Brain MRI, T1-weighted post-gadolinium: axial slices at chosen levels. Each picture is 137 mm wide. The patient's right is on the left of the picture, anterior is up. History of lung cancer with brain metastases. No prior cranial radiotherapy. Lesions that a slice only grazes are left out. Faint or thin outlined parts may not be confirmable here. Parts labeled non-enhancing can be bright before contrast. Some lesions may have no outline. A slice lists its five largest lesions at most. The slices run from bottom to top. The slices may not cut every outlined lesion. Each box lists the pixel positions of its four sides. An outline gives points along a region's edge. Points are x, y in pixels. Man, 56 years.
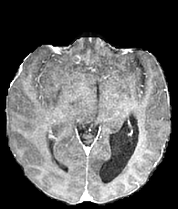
Slice 1: Enhancing nodule in the right frontal lobe, 7 × 6 mm, box left=73, top=56, right=80, bottom=64.
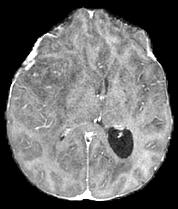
Slice 2: Surgical cavity in the right fronto-insular region, 9 × 6 mm; box left=27, top=59, right=37, bottom=68.
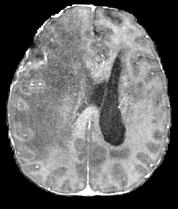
Slice 3: Enhancing tissue at the cavity margin in the right frontal lobe, 17 × 8 mm in two parts, parts at outline (39, 60) (42, 60) (44, 61) (44, 63) (43, 65) (41, 65) (37, 68) (35, 64) (34, 64) (33, 66) (30, 64) (28, 64) (28, 62) (32, 62) (33, 63) (34, 62) (36, 63) and box left=43, top=52, right=48, bottom=56; lesion in the right parieto-occipital region, 4 mm, box left=80, top=183, right=83, bottom=188; surgical cavity in the right fronto-insular region, 29 × 22 mm; box left=29, top=36, right=59, bottom=70.
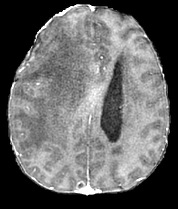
Slice 4: Metastasis in the right parieto-occipital region, 8 × 7 mm, box left=76, top=181, right=86, bottom=190; surgical cavity in the right fronto-insular region, 23 × 12 mm; parts at box left=28, top=36, right=46, bottom=64 and box left=47, top=40, right=60, bottom=52.
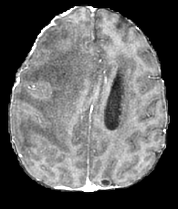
Slice 5: Lesion in the left parieto-occipital region, 10 × 8 mm, box left=99, top=178, right=112, bottom=187.
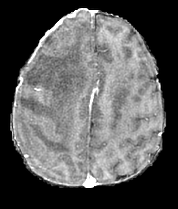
Slice 6: No metastasis is outlined at this level.
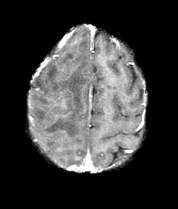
Slice 7: No metastasis is outlined at this level.
- Three metastases are outlined on this exam, with a total volume of 0.60 mL.
- The largest by volume lies in the left parieto-occipital region and measures 10 × 8 mm.
- Surgical cavity in the right fronto-insular region, 29 × 22 mm, with 0.27 mL of enhancing tissue at its margin.